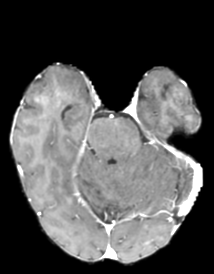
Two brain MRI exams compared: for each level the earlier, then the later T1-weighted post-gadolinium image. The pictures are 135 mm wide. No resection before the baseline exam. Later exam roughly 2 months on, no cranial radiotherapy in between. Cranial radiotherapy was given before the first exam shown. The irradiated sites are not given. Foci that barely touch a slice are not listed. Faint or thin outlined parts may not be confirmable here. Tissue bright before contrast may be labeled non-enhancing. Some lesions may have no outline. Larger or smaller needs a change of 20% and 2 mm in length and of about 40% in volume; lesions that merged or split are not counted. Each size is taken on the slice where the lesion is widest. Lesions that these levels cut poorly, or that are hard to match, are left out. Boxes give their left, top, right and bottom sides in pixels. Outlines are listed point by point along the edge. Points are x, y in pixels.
Level 1, earlier: lesion in the right temporal lobe, 6 mm, faint, box left=70, top=135, right=75, bottom=141.
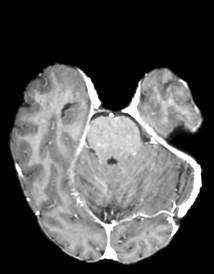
Level 1, later: the lesion in the right temporal lobe measures 6 mm, previously 6 mm (volume 0.10 to 0.06 mL), box left=71, top=135, right=75, bottom=141.
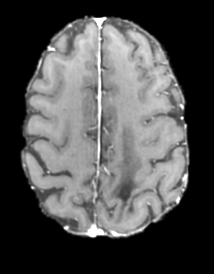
Level 2, earlier: lesion in the paramedian frontal region, 4 mm, faint, box left=109, top=96, right=113, bottom=102.
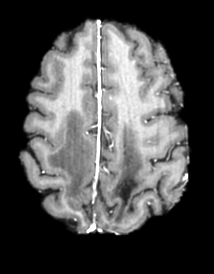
Level 2, later: the lesion in the paramedian frontal region measures 4 mm, previously 4 mm (volume 0.02 to 0.01 mL), box left=110, top=96, right=113, bottom=102.
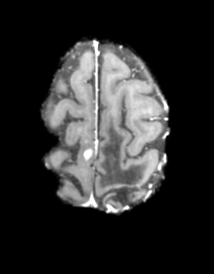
Level 3, earlier: lesion in the right frontal lobe, 10 mm, outline (89, 147) (93, 147) (93, 156) (86, 161) (83, 153).
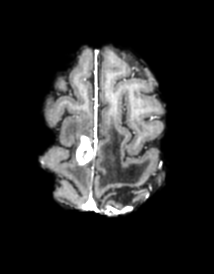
Level 3, later: the lesion in the right frontal lobe has grown from 10 to 20 mm (volume 0.21 to 1.9 mL), outline (82, 134) (90, 138) (94, 150) (93, 161) (84, 167) (75, 160).
Among the lesions described: one larger.